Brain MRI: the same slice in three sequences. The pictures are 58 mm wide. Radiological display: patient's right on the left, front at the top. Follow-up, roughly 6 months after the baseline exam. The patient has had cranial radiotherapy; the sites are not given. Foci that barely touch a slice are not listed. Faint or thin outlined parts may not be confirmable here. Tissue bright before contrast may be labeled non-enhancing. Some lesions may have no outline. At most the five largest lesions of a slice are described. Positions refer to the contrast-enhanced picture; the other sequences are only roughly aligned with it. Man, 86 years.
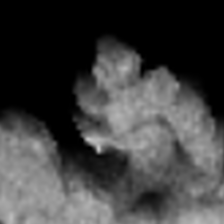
FLAIR image.
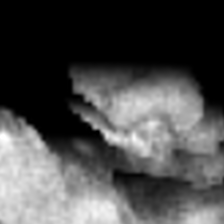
Pre-contrast T1-weighted image.
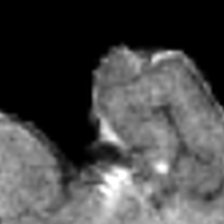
T1-weighted post-gadolinium image.
There is an enhancing nodule in the left temporal lobe, measuring 5 × 4 mm.